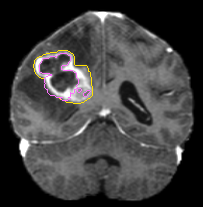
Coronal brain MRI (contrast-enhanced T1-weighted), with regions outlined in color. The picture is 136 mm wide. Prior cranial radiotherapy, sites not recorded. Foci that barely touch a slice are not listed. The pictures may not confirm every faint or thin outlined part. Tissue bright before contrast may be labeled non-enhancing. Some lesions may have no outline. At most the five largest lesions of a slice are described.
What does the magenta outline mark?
The non-enhancing core, 32 × 26 mm.
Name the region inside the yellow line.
In the right cerebral hemisphere there is a centrally non-enhancing metastasis, 45 × 32 mm. It is partly non-enhancing.